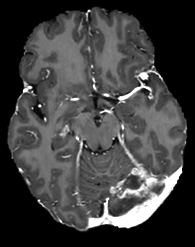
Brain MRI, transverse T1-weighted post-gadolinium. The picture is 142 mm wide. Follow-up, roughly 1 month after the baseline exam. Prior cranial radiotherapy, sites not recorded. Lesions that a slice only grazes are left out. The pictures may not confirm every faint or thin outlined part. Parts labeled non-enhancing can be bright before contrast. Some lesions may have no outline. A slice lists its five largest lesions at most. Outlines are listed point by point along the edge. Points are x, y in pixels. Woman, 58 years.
There is a surgical cavity near the tentorium on the left, 21 × 12 mm on this slice. Position: outline (131, 174) (139, 175) (140, 179) (144, 181) (138, 190) (132, 191) (127, 189) (124, 192) (124, 194) (119, 196) (117, 189) (124, 183) (126, 178). There is enhancement along the surgical cavity near the tentorium on the left, measuring 28 × 22 mm in three parts. Position: parts at outline (123, 179) (126, 179) (124, 182) (124, 184) (121, 186) (121, 188) (118, 190) (117, 193) (111, 196) (110, 187) (111, 186) (114, 187) (116, 186) (117, 185) (117, 182) (118, 181) (121, 181) and outline (143, 181) (146, 181) (145, 185) (146, 191) (143, 191) (141, 193) (142, 197) (134, 195) (128, 195) (124, 199) (119, 199) (117, 197) (117, 195) (121, 196) (126, 189) (130, 189) (133, 191) (137, 190) (141, 186) and outline (135, 167) (140, 171) (140, 173) (144, 179) (140, 180) (138, 175) (132, 174) (131, 174) (126, 178) (130, 170).